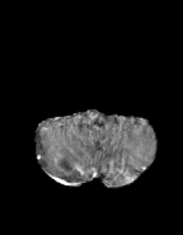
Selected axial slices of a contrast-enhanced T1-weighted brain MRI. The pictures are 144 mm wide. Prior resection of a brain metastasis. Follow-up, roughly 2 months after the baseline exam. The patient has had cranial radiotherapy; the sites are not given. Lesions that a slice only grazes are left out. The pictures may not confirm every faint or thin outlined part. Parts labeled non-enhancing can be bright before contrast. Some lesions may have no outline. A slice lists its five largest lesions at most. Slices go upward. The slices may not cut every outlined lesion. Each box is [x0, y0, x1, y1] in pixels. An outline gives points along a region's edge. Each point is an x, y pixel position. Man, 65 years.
Slice 1: Enhancing tissue at the cavity margin in the right cerebellar hemisphere, 32 × 14 mm in two parts, parts at outline 57,153 62,154 62,159 61,162 59,163 59,165 68,172 68,175 65,175 62,171 59,171 58,169 55,168 55,163 53,161 53,157 55,157 and outline 74,162 78,162 80,163 80,165 82,166 82,168 86,171 86,173 84,174 85,175 88,175 88,177 84,177 81,174 80,174 79,172 78,172 75,169 74,169 74,165 73,164; surgical cavity in the right cerebellar hemisphere, 22 × 9 mm; box [59, 159, 83, 177].
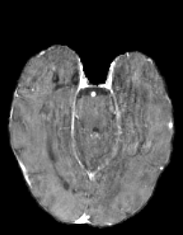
Slice 2: No lesion marked on this slice.
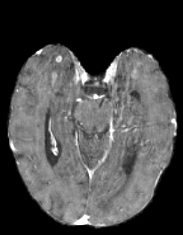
Slice 3: Enhancing nodule in the right temporal lobe, 6 × 6 mm, box [55, 55, 62, 62].
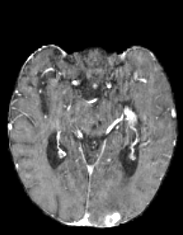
Slice 4: Enhancing metastasis in the left parieto-occipital region, 15 × 11 mm, box [104, 212, 121, 227].
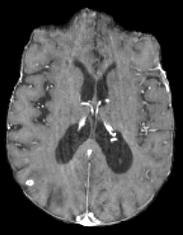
Slice 5: Metastasis in the right parietal lobe, 8 × 6 mm, box [26, 179, 35, 187].
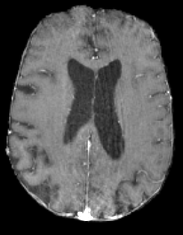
Slice 6: No lesion marked on this slice.
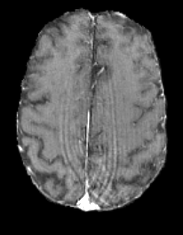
Slice 7: No lesion marked on this slice.
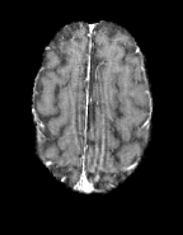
Slice 8: No metastasis recorded here.
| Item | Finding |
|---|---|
| Metastases | 3, total 1.4 mL |
| Largest by volume | 15 × 11 mm in the left parieto-occipital region |
| Cavity | in the right cerebellar hemisphere, 27 × 11 mm, with 1.9 mL of enhancing tissue at its margin |